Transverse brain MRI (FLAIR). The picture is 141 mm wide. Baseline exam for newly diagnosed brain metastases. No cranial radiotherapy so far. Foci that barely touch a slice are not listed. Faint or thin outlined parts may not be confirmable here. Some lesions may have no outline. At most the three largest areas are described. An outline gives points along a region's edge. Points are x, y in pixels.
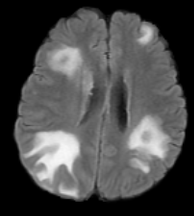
Bright signal of 44 × 40 mm, in keeping with edema, lies around a 14 × 11 mm lesion in the right parieto-occipital region. Extent of the bright signal: outline (54, 130) (76, 135) (80, 142) (80, 157) (74, 163) (74, 177) (62, 166) (56, 175) (55, 186) (47, 188) (39, 182) (45, 176) (45, 170) (34, 163) (38, 158) (24, 158) (24, 154) (33, 147) (36, 133). Bright signal of 42 × 30 mm, in keeping with edema, lies around a 10 × 10 mm lesion in the left frontoparietal region. Extent of the bright signal: outline (146, 115) (160, 121) (162, 131) (169, 136) (169, 142) (166, 157) (163, 160) (155, 157) (149, 161) (149, 171) (144, 173) (132, 165) (131, 160) (137, 155) (134, 151) (128, 148) (128, 139) (139, 121), except outline (142, 128) (148, 128) (151, 130) (150, 138) (146, 140) (139, 138) (139, 130). Edema of 27 × 23 mm surrounds an 11 × 9 mm lesion in the right frontal lobe. Extent of the bright signal: outline (63, 45) (80, 49) (83, 56) (83, 67) (74, 78) (68, 77) (63, 72) (52, 70) (49, 65) (48, 53), except outline (65, 51) (72, 53) (72, 59) (69, 62) (61, 62) (59, 59) (61, 57) (61, 53).